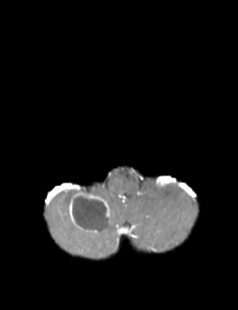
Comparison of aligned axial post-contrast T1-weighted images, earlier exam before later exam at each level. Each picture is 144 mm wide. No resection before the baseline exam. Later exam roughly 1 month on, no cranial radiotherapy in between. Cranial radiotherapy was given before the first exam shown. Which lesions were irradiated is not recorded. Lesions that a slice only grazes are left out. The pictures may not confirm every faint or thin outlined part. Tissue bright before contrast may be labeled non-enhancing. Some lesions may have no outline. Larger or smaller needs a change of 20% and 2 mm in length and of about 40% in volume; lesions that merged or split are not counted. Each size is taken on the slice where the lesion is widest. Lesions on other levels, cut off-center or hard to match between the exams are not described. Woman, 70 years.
Level 1, earlier: lesion in the right cerebellar hemisphere, 31 mm, faint.
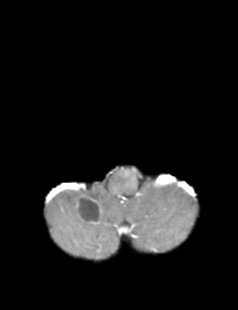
Level 1, later: the lesion in the right cerebellar hemisphere is smaller: 21 mm, previously 31 mm.
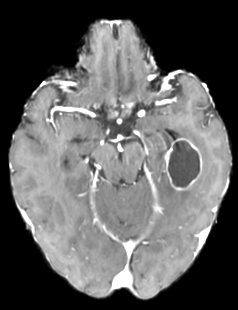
Level 2, earlier: lesion in the left temporo-insular region, 34 mm.
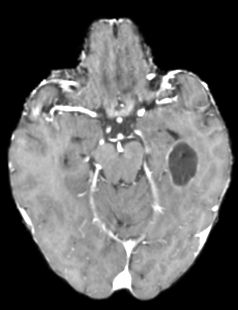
Level 2, later: the lesion in the left temporo-insular region measures 31 mm against 34 mm before (volume 9.9 to 6.7 mL).
{"changes": "one smaller"}